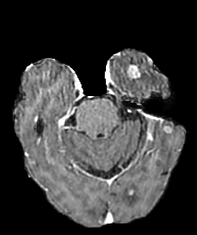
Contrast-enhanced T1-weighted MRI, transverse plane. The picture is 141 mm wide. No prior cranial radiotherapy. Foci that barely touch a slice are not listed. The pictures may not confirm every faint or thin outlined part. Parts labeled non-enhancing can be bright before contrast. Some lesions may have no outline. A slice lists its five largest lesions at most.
Findings: Three metastases lie at this level. There is an enhancing metastasis in the left temporal lobe, measuring 13 × 11 mm. A metastasis near the tentorium on the left measures 5 mm. A metastasis in the left temporal lobe measures 7 × 6 mm.
Impression: Multiple brain metastases.